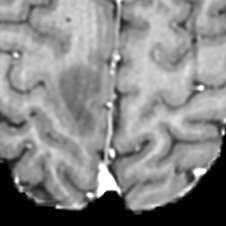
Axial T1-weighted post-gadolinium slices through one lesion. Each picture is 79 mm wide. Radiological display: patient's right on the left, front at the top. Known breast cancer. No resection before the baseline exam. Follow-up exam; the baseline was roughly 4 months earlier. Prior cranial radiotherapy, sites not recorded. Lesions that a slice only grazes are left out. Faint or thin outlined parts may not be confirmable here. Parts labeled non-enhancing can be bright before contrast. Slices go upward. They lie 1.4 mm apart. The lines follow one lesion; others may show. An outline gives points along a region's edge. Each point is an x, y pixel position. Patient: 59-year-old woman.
Slice 1: the lesion has no outline here.
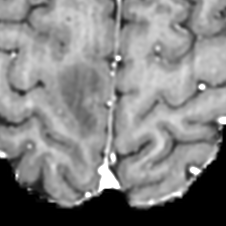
Slice 2: 6 × 3 mm, faint, outline 95,94 98,94 100,96 100,101 99,102 95,101 92,104 85,104 84,103 84,99 85,98 86,98 88,96 92,96 92,97.
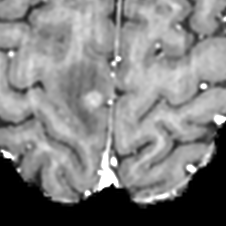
Slice 3: 8 × 7 mm, outline 92,90 97,90 102,95 102,104 89,112 84,107 82,96.
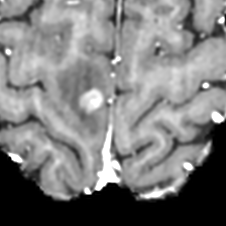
Slice 4: 10 × 8 mm, outline 92,88 102,91 104,104 94,112 86,112 80,108 80,96.
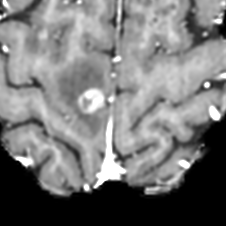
Slice 5: 11 × 9 mm, outline 88,88 98,88 106,95 106,106 94,114 84,114 76,104 78,96.
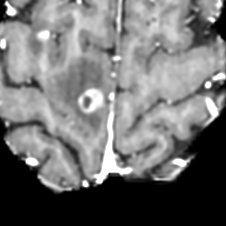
Slice 6: 10 × 10 mm, with a non-enhancing core, outline 90,88 102,91 106,96 106,106 94,114 84,114 80,110 77,99 84,90.
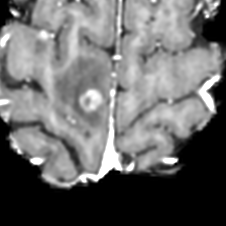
Slice 7: 9 × 8 mm, outline 86,90 98,90 102,94 102,106 96,112 84,112 80,108 80,95.
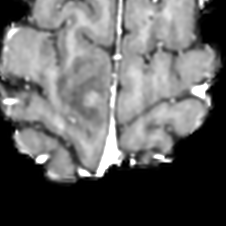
Slice 8: 7 × 6 mm, outline 90,89 98,92 98,104 86,109 84,95.
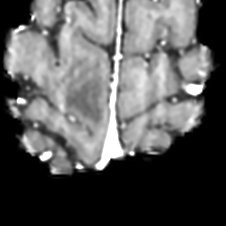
Slice 9: the lesion has no outline here.
The images show a metastasis in the right frontoparietal region. Overall size: 11 × 9 mm axially, 10 mm craniocaudally; volume 0.46 mL.